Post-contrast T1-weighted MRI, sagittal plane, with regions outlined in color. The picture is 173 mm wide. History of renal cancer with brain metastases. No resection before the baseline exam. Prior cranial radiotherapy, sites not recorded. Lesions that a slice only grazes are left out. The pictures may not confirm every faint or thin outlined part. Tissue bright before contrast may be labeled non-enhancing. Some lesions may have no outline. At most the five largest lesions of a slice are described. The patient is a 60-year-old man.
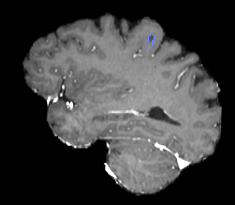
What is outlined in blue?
Postoperative cavity in the left frontoparietal region, 11 × 5 mm.